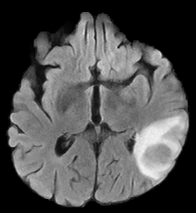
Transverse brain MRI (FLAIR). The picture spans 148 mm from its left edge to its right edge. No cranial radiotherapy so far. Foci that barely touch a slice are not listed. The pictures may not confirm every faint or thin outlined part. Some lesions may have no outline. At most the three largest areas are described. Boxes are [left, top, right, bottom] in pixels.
A lesion of 18 × 15 mm in the left temporoparietal region has surrounding bright signal, in keeping with edema, over 54 × 36 mm. Extent of the bright signal: box [133, 115, 187, 182].